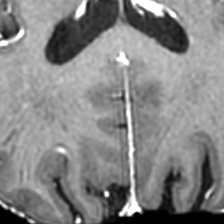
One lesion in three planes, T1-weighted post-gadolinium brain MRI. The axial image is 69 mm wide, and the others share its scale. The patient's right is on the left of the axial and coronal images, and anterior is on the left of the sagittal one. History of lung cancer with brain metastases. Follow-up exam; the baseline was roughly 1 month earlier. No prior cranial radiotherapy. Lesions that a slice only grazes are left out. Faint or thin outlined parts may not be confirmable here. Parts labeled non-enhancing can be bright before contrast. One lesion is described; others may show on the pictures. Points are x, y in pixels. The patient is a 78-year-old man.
Axial: 6 × 3 mm, (57, 149).
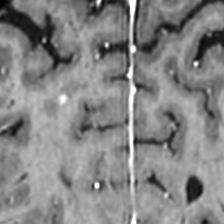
Coronal: 5 mm, (61, 99).
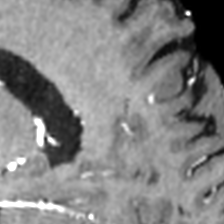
Sagittal: 4 mm, (150, 99).
Findings: The images show a metastatic lesion in the right parietal lobe. Overall size: 6 × 3 mm axially, 4 mm craniocaudally; volume 0.03 mL.